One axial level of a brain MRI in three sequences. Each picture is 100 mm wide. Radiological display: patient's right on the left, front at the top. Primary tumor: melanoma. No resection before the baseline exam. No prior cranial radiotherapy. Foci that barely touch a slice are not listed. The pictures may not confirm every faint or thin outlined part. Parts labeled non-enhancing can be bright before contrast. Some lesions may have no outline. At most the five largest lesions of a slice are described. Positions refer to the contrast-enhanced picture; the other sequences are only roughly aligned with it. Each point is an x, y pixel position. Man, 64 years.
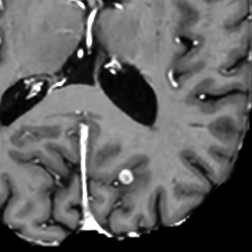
Contrast-enhanced T1-weighted image.
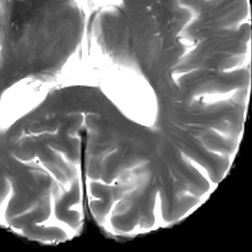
T2-weighted image.
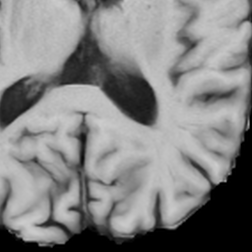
Pre-contrast T1-weighted image.
- A metastasis in the left parieto-occipital region measures 8 × 7 mm. T2/FLAIR-bright signal around it, in keeping with edema, spans 16 × 12 mm. Position: (125, 175).